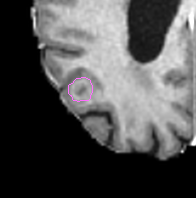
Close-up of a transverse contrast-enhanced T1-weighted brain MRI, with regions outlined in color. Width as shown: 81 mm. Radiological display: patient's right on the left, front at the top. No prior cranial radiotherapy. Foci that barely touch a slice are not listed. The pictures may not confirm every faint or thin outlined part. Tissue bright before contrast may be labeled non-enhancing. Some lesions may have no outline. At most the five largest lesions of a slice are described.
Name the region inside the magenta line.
A poorly enhancing lesion, 11 × 10 mm, lies in the right parietal lobe.